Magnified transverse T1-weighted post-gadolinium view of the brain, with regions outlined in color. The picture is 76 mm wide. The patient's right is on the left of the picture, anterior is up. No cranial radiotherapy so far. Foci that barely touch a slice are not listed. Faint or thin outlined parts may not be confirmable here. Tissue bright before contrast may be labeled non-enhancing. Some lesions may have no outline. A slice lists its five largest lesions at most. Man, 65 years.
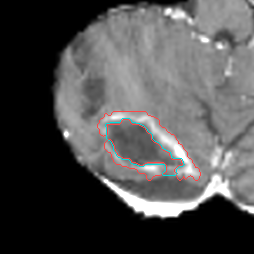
Red: tumor; cyan: surgical cavity.
There is a surgical cavity in the right cerebellar hemisphere, 26 × 12 mm on this slice. In the right cerebellar hemisphere there is enhancement along the surgical cavity, 34 × 18 mm in two parts.